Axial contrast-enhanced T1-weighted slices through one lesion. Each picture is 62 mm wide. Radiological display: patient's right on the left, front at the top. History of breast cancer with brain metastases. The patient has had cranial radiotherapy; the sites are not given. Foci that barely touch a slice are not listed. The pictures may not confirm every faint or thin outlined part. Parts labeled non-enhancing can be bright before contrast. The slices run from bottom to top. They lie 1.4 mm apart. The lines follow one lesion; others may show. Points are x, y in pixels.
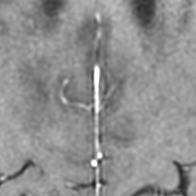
Slice 1: the lesion has no outline here.
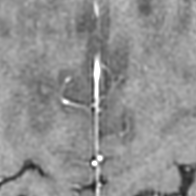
Slice 2: 4 mm, faint, (44, 89).
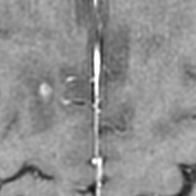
Slice 3: 6 × 4 mm, (43, 88).
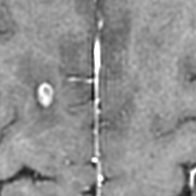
Slice 4: 8 × 6 mm, (45, 92).
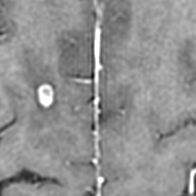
Slice 5: 8 × 6 mm, (45, 94).
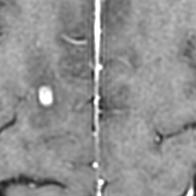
Slice 6: 7 × 6 mm, (46, 95).
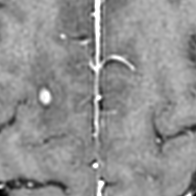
Slice 7: 6 × 4 mm, (45, 97).
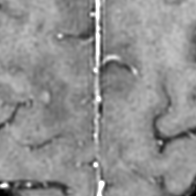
Slice 8: 5 × 4 mm, faint, (44, 95).
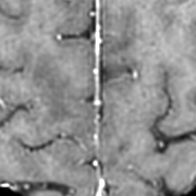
Slice 9: the lesion has no outline here.
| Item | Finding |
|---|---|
| Lesion | enhancing nodule in the right frontal lobe |
| Size | 8 × 6 mm axial, 10 mm high, 0.22 mL |